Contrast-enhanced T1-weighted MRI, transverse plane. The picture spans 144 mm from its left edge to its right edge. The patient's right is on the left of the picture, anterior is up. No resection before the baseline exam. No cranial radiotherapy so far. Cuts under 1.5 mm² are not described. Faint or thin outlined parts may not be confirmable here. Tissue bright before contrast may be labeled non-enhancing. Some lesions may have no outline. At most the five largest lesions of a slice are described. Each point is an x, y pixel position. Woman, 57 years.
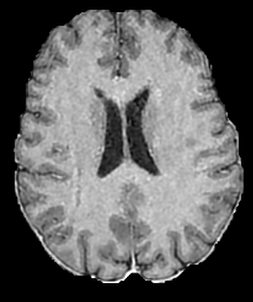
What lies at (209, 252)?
There is a thin, surface-based enhancing metastasis over the left cerebral hemisphere, measuring 70 mm from end to end in five parts.